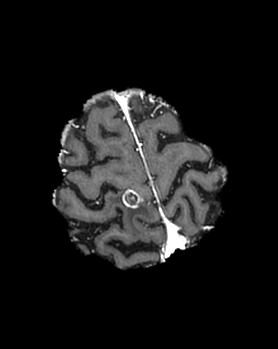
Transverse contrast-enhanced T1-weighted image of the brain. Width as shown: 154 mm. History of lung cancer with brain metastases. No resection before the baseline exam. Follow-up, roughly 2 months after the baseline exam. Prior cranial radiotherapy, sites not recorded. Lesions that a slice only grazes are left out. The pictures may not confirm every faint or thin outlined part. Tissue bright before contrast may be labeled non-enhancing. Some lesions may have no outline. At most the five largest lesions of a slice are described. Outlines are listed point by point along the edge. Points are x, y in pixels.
{"lesion 1": "enhancing lesion in the right frontoparietal region, 12 × 11 mm, rim-enhancing; outline 128,189 137,191 141,196 141,203 137,209 127,208 121,200 121,196"}